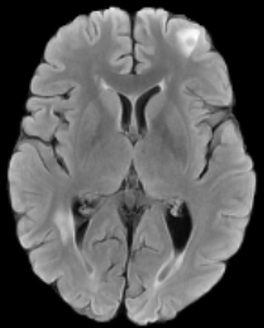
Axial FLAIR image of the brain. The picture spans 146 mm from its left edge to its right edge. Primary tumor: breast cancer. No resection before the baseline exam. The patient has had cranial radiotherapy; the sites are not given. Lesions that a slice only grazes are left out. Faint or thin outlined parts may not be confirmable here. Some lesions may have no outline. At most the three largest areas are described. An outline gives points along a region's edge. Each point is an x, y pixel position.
Edema of 18 × 16 mm is seen at this level, with no outlined lesion in it. Extent of the bright signal: outline 184,28 200,28 205,33 205,41 200,43 191,57 181,53 176,38 178,31. Edema of 18 × 12 mm is seen at this level, with no outlined lesion in it. Extent of the bright signal: outline 57,210 69,211 75,220 75,235 65,242 53,222.